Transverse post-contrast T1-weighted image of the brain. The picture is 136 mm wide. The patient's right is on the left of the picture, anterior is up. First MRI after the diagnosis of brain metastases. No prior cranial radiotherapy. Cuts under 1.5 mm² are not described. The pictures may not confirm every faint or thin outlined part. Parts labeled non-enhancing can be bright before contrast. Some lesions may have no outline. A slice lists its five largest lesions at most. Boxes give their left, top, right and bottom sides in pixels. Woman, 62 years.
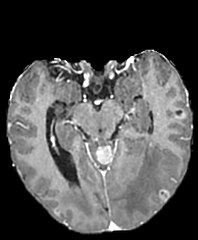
{"lesions on this slice": 5, "lesion 1": "metastasis in the right parieto-occipital region, 6 × 5 mm; box left=53, top=208, right=60, bottom=216", "lesion 2": "enhancing metastasis in the posterior fossa, near the midline, 14 × 13 mm; box left=96, top=146, right=113, bottom=165", "lesion 3": "metastasis in the left cerebral hemisphere, 3 mm; box left=150, top=142, right=152, bottom=146", "lesion 4": "enhancing lesion in the left occipital lobe, 10 × 9 mm, non-enhancing center; box left=158, top=189, right=170, bottom=202", "lesion 5": "enhancing metastasis in the left temporal lobe, 10 × 8 mm, non-enhancing center; box left=172, top=108, right=186, bottom=119"}